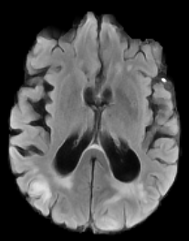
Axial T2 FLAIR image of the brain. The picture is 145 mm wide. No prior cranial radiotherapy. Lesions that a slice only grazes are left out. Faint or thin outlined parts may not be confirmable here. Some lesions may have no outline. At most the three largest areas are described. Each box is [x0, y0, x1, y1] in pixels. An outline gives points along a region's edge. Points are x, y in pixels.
A lesion of 4 mm in the right parietal lobe has surrounding bright signal, in keeping with edema, over 18 × 15 mm. Extent of the bright signal: box [30, 182, 50, 201]. Edema of 28 × 10 mm is seen at this level, with no outlined lesion in it. Extent of the bright signal: outline 129,183 132,183 134,185 135,189 135,194 134,195 124,195 117,203 111,205 109,207 105,207 104,202 107,199 111,198 114,195 120,194 123,189 123,187 128,185. An area of bright signal 15 × 14 mm across, edema or treatment change, touches no outlined lesion on this slice. Extent of the bright signal: box [101, 213, 119, 229].